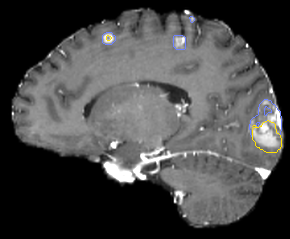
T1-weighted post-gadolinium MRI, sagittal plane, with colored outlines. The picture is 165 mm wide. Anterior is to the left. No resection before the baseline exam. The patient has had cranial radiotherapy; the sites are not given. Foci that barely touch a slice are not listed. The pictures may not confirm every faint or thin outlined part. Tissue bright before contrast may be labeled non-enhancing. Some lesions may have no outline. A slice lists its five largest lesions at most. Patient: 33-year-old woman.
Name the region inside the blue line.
An enhancing lesion in the right frontal lobe measures 8 × 7 mm. Its center does not enhance. There is an enhancing nodule in the right frontoparietal region, measuring 9 × 8 mm. An enhancing metastasis in the right frontoparietal region measures 3 mm. A metastatic lesion in the right occipital lobe measures 30 × 19 mm. It has a part labeled non-enhancing.
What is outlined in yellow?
The part labeled non-enhancing, 19 × 16 mm.